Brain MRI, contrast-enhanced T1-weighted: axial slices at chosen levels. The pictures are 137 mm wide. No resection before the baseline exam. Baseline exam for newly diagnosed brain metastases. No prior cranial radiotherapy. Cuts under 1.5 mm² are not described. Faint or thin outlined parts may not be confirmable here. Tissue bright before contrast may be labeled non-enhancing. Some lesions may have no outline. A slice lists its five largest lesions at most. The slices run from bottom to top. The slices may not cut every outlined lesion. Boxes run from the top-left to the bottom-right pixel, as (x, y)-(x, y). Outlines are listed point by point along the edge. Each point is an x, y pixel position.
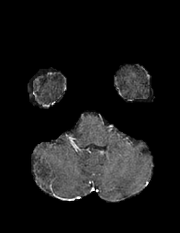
Slice 1: No metastasis is outlined at this level.
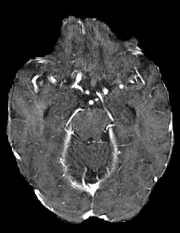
Slice 2: No metastasis recorded here.
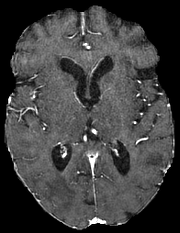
Slice 3: No metastasis is outlined at this level.
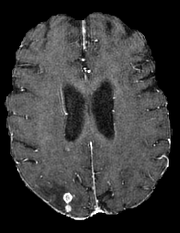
Slice 4: Metastatic lesion in the right parieto-occipital region, 16 × 8 mm, (67, 197); poorly enhancing lesion in the right parietal lobe, 4 mm, (67, 149).
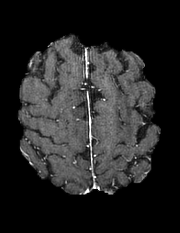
Slice 5: No lesion marked on this slice.
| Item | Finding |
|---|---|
| Metastases | 2, total 0.56 mL |
| Largest by volume | 16 × 8 mm in the right parieto-occipital region |